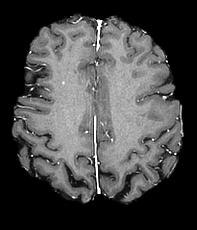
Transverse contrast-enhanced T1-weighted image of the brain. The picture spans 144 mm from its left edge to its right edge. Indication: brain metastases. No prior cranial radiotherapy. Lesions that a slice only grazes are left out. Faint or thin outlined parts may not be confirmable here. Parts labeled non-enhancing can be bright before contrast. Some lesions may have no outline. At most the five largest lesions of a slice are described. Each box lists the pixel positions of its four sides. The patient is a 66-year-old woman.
This slice shows two metastases. A lesion in the right frontal lobe measures 2 mm. It barely stands out from the surrounding brain here. Location in the picture: box left=30, top=100, right=32, bottom=102. In the right frontal lobe there is a metastasis, 3 mm. Location in the picture: box left=61, top=81, right=65, bottom=85.